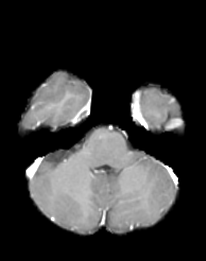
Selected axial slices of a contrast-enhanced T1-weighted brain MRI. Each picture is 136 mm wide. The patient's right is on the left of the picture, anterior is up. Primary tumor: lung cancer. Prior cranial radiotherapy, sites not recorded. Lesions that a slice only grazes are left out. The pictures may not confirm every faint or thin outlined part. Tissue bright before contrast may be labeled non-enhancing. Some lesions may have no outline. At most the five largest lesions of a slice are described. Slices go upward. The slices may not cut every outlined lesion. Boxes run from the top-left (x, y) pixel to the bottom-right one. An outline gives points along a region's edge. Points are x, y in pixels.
Slice 1: No lesion marked on this slice.
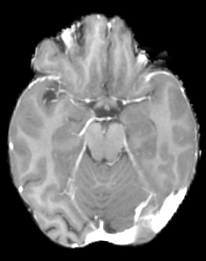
Slice 2: No metastasis recorded here.
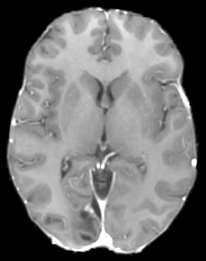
Slice 3: Enhancing tissue at the cavity margin in the right occipital lobe, 7 × 5 mm; surgical cavity in the paramedian parieto-occipital region, 14 × 6 mm.
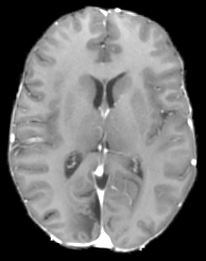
Slice 4: Surgical cavity in the paramedian parieto-occipital region, 15 × 6 mm.
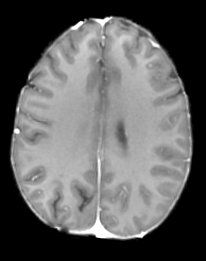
Slice 5: No lesion marked on this slice.
Findings: Surgical cavity in the paramedian parieto-occipital region, 16 × 6 mm, with 0.08 mL of enhancing tissue at its margin.